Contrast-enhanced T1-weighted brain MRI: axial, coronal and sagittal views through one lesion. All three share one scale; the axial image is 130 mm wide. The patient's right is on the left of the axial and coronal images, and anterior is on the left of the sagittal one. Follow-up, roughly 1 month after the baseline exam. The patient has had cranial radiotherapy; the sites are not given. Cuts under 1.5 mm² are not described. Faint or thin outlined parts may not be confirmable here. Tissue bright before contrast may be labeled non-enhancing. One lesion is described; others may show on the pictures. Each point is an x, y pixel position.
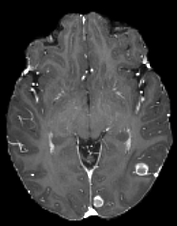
Axial: 10 × 9 mm, (98, 201).
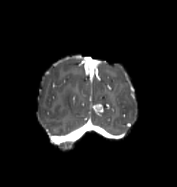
Coronal: 10 × 8 mm, (98, 108).
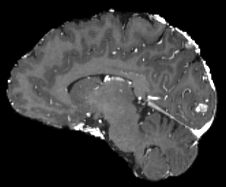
Sagittal: 11 × 9 mm, (202, 108).
- There is an enhancing metastasis in the left occipital lobe.
- Overall size: 10 × 9 mm axially, 8 mm craniocaudally; volume 0.33 mL.